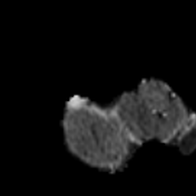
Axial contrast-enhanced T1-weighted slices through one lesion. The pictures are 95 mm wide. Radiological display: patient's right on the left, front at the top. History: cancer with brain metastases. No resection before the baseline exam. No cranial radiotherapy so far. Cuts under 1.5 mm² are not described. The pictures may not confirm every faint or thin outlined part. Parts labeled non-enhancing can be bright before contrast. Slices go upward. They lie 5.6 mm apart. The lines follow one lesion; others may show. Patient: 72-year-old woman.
Slice 1: the lesion has no outline here.
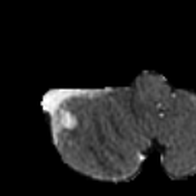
Slice 2: 10 × 9 mm.
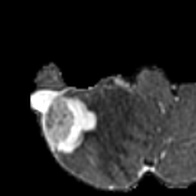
Slice 3: 27 × 25 mm.
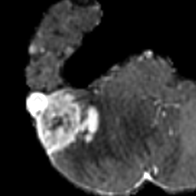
Slice 4: 32 × 31 mm, with a non-enhancing core.
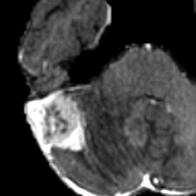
Slice 5: 32 × 28 mm, with a non-enhancing core.
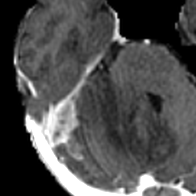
Slice 6: 27 × 18 mm.
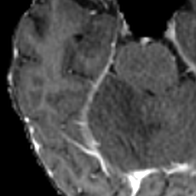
Slice 7: the lesion has no outline here.
- The images show a metastasis near the tentorium on the right.
- Overall size: 32 × 31 mm axially, 27 mm craniocaudally; volume 11 mL.
- About 15% of the lesion does not enhance.